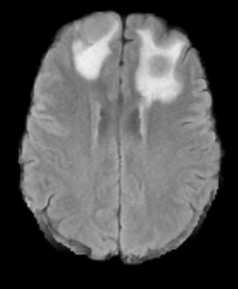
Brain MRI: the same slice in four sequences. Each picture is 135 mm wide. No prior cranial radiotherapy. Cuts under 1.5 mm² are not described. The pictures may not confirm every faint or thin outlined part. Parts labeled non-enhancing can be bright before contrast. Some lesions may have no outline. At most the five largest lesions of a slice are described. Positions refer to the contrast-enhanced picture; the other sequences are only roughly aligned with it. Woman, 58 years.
T2 FLAIR image.
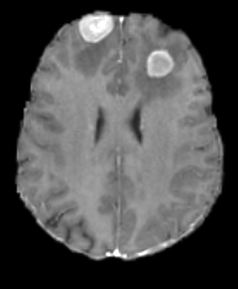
T1-weighted post-gadolinium image.
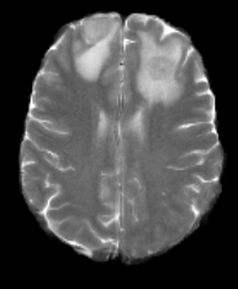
T2-weighted image.
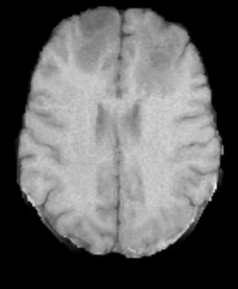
Pre-contrast T1-weighted image.
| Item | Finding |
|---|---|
| Lesions on this slice | 2 |
| Lesion 1 | enhancing metastasis in the right frontal lobe, 22 × 18 mm, edema 40 × 22 mm |
| Lesion 2 | enhancing lesion in the left frontal lobe, 19 × 16 mm, edema 45 × 35 mm |